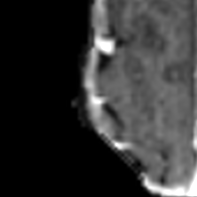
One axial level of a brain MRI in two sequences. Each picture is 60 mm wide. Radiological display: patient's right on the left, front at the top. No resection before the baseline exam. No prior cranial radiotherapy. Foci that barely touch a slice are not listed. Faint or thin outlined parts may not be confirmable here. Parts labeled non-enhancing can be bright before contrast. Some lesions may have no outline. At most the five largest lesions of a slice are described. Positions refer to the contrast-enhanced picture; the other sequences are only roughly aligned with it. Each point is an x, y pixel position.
Contrast-enhanced T1-weighted image.
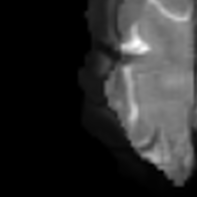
T2-weighted image.
A sheet-like enhancing lesion over the right frontoparietal region measures 45 mm from end to end in two parts in the part shown. Position: parts at (89, 83) and (170, 191). An enhancing metastasis, 5 mm, lies at the surface of the right frontal lobe. Position: (90, 62). Over the right frontal region there is a sheet-like enhancing lesion, 8 × 6 mm in the part shown. In the picture: (100, 8).